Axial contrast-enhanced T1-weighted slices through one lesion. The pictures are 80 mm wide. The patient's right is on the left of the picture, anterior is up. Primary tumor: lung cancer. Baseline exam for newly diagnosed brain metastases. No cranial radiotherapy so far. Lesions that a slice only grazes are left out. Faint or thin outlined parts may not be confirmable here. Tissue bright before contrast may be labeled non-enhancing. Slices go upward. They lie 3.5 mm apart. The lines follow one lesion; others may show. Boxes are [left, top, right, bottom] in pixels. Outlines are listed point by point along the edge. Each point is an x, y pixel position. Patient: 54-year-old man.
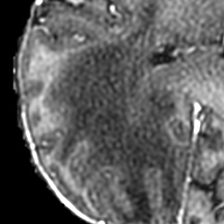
Slice 1: the lesion has no outline here.
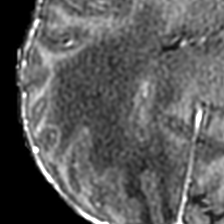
Slice 2: 8 × 4 mm, box [133, 87, 145, 109].
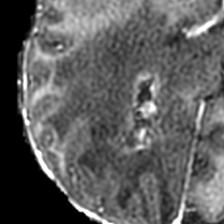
Slice 3: 12 mm long and up to 4 mm thick, outline 141,72 150,72 153,79 155,75 160,79 161,86 158,92 158,96 153,101 153,96 156,93 156,89 151,86 149,80 145,81 137,88 137,99 135,101 133,100 133,88 135,86 135,80.
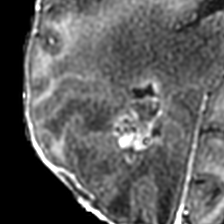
Slice 4: 33 × 16 mm in three parts, parts at box [124, 153, 136, 164] and outline 143,74 150,74 159,79 162,106 159,103 146,99 156,94 156,91 149,85 146,88 131,87 and box [153, 137, 163, 144].
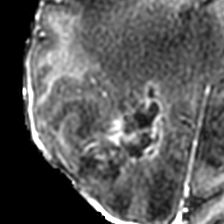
Slice 5: 31 × 22 mm in three parts, parts at box [104, 115, 123, 143] and box [128, 158, 137, 164] and box [140, 80, 167, 160].
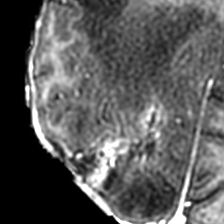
Slice 6: 33 × 22 mm in four parts, largest parts at box [90, 132, 131, 172] and box [137, 96, 167, 151] and box [139, 157, 145, 172].
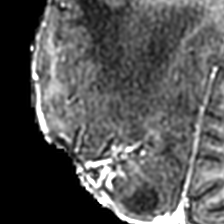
Slice 7: 29 mm long and up to 6 mm thick, outline 149,118 151,127 162,136 160,142 150,136 151,149 145,152 143,158 139,153 145,148 143,146 129,156 131,164 127,164 125,159 114,162 110,166 110,171 113,172 115,165 120,164 125,176 116,176 112,180 113,188 109,189 107,180 89,162 108,158 109,156 105,154 114,143 128,146 143,141 147,133 143,123.
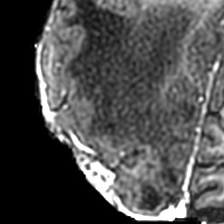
Slice 8: 11 mm long and up to 4 mm thick, outline 117,159 119,164 110,170 115,176 111,186 88,168 89,164 98,163 108,168.
There is enhancement along the surgical cavity in the right parietal lobe. It extends over 33 mm in the axial plane and 24 mm in height; volume 2.4 mL.